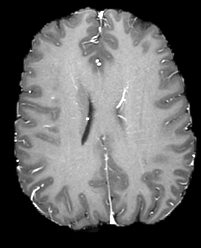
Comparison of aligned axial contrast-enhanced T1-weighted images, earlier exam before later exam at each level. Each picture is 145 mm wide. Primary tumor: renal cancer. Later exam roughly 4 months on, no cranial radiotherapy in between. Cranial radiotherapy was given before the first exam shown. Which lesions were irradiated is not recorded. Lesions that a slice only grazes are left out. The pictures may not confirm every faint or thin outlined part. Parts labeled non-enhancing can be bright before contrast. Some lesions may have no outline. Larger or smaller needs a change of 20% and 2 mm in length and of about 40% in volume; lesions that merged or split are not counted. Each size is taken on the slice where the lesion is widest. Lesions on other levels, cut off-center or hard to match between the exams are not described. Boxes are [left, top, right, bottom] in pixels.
Level 1, earlier: lesion in the right frontal lobe, 3 mm, box [51, 96, 55, 100].
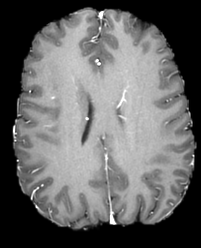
Level 1, later: the lesion in the right frontal lobe measures 4 mm, previously 3 mm (volume 0.01 to 0.02 mL), box [51, 96, 56, 100].
Outlined metastases on the whole exam: one earlier, one now. Their volume is 0.02 mL, previously 0.01 mL.